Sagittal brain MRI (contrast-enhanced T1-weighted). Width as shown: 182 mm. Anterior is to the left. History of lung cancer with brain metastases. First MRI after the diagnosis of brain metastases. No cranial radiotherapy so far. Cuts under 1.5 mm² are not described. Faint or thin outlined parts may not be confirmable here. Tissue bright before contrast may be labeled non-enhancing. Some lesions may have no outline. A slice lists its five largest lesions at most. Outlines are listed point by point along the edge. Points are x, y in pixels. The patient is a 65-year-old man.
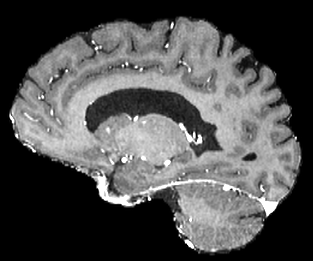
- In the left deep gray matter there is a metastasis, 8 × 5 mm. Position: outline (106, 126) (110, 126) (112, 128) (116, 126) (110, 136) (107, 136).